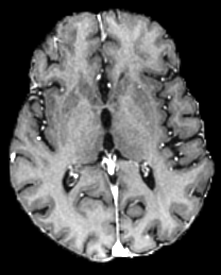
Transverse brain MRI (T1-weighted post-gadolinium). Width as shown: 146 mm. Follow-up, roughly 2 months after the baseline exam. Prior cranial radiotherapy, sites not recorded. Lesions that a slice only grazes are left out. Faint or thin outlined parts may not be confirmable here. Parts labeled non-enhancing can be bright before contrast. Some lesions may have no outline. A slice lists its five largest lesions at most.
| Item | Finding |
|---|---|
| Lesion 1 | enhancing lesion in the left parieto-occipital region, 3 mm |